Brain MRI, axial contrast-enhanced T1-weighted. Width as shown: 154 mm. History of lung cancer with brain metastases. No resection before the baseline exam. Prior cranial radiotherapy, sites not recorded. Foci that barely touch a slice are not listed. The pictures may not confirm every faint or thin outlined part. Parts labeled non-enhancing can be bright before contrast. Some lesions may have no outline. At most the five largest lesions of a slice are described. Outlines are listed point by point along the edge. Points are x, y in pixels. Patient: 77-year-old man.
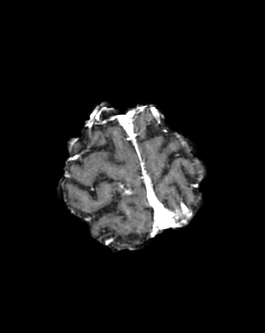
A metastasis in the right frontoparietal region measures 8 × 5 mm. Position: outline (121, 185) (123, 185) (127, 190) (129, 188) (132, 190) (132, 194) (130, 196) (126, 196) (126, 195) (124, 194) (124, 192) (121, 188).